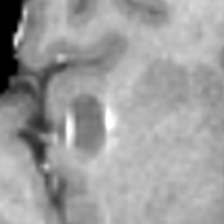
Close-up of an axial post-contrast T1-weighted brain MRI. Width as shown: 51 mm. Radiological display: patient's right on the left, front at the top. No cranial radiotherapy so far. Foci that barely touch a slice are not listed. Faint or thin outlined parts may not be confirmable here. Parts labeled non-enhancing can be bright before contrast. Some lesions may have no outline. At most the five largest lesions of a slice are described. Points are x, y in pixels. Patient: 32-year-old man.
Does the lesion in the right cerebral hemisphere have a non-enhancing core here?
Yes, a non-enhancing core is outlined in it.
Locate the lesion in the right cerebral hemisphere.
(91, 124).
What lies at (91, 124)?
A lesion, 17 × 13 mm, lies in the right cerebral hemisphere. It is partly non-enhancing.